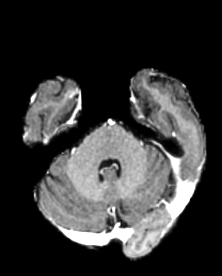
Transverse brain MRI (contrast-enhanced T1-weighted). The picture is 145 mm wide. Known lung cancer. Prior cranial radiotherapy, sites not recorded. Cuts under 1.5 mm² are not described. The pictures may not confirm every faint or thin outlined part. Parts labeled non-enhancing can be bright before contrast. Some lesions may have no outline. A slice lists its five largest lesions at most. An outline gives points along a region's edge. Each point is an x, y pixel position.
- In the right temporal region there is an enhancing lesion, 8 × 3 mm. Position: outline 76,88 78,88 78,93 75,94 73,98 69,98 69,95 71,93 72,93 76,89.